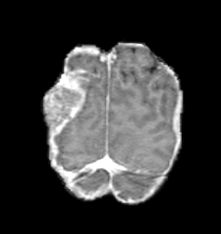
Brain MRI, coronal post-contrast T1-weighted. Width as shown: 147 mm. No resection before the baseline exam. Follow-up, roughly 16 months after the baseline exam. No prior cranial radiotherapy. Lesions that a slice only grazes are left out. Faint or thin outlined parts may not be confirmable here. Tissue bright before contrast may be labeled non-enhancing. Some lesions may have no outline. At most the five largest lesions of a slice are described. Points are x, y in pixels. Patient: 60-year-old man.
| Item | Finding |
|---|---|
| Lesion 1 | sheet-like enhancing lesion on both sides of the midline, 112 mm from end to end in three parts; parts at (61, 104) and (124, 45) and (133, 45) |